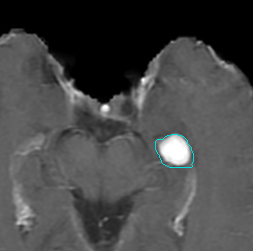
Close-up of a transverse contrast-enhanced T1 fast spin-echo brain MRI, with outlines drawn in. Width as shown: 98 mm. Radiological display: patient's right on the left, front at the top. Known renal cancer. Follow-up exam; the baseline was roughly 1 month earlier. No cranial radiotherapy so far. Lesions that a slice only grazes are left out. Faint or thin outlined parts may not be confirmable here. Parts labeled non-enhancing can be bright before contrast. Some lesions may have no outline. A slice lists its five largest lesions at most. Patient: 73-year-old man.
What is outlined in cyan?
In the left cerebral hemisphere there is a metastasis, 17 × 13 mm.